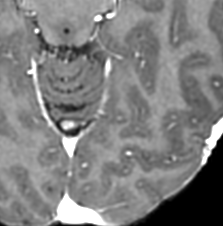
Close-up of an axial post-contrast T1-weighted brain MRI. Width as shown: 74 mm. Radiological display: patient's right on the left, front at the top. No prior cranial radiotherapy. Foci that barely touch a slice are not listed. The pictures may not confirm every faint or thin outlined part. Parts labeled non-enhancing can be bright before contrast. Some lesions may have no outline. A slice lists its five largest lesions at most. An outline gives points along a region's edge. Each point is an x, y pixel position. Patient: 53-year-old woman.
An enhancing lesion, 5 × 4 mm, lies in the posterior fossa, near the midline. Position: outline 62,119 72,119 77,126 63,130.